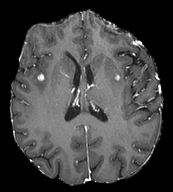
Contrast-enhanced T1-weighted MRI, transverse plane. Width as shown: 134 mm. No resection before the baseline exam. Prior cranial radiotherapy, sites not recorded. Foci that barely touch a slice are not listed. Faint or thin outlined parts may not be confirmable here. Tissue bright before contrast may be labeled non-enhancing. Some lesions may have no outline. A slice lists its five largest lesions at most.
Two lesions are outlined on this slice. In the right fronto-insular region there is a metastasis, 7 × 7 mm. In the left deep gray matter there is an enhancing nodule, 6 × 4 mm.